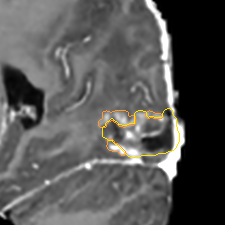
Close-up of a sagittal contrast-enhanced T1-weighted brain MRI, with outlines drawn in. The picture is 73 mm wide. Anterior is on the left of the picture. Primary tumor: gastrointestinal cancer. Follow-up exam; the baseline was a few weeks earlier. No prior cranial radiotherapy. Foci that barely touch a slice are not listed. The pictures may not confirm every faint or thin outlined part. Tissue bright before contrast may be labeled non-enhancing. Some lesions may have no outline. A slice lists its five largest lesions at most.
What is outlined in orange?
There is enhancement along the surgical cavity in the right cerebral hemisphere, measuring 21 × 15 mm in three parts.
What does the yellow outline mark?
There is a surgical cavity near the tentorium on the right, 25 × 18 mm on this slice.